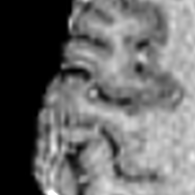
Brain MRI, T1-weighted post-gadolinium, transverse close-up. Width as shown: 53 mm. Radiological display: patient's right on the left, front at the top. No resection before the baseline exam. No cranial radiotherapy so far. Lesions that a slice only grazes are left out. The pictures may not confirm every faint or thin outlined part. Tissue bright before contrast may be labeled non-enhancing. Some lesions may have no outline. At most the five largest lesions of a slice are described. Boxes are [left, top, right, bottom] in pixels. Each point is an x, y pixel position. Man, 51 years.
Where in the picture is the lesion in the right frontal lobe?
Box [134, 51, 150, 64].
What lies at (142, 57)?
An enhancing metastasis, 4 mm, lies in the right frontal lobe.
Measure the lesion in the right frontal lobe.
About 4 mm.